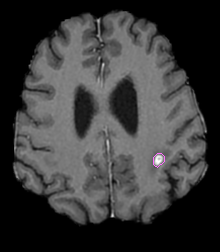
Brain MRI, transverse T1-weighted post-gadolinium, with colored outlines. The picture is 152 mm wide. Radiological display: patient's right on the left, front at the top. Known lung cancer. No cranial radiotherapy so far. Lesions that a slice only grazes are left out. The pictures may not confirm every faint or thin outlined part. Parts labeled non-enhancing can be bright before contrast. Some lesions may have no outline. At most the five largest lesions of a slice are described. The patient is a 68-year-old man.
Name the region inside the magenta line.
An enhancing lesion, 9 × 8 mm, lies in the left frontoparietal region.